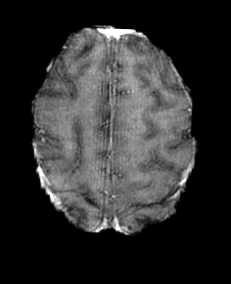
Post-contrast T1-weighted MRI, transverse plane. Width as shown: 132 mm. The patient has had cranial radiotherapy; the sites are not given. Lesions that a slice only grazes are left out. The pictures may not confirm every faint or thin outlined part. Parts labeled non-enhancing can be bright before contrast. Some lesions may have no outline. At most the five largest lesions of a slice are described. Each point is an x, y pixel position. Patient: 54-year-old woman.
{"lesions on this slice": 3, "lesion 1": "thin, surface-based enhancing metastasis over the right frontoparietal region, 50 mm long and up to 5 mm thick; (45, 183)", "lesion 2": "thin, surface-based enhancing metastasis over the left frontal region, 31 mm long and up to 3 mm thick, faint; (179, 78)", "lesion 3": "thin, surface-based enhancing metastasis over the left frontal region, 24 mm long and up to 3 mm thick; (191, 164)"}